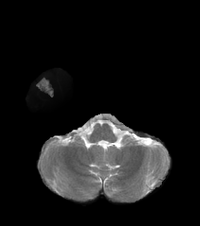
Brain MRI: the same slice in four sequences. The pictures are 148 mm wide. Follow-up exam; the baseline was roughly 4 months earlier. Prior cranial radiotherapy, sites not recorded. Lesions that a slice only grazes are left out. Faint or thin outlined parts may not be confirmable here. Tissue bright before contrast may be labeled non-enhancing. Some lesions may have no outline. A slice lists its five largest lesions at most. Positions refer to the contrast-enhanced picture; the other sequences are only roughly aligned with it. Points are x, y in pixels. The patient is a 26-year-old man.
T2-weighted image.
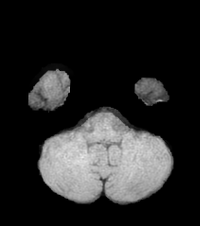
Unenhanced T1-weighted image.
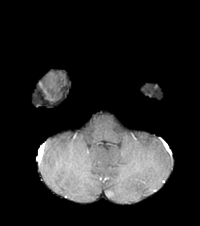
T1-weighted post-gadolinium image.
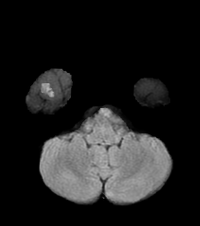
FLAIR image.
Findings: In the cerebellum near the midline there is an enhancing metastasis, 8 × 6 mm. Location in the picture: (108, 193).
Impression: Metastasis in the cerebellum near the midline.